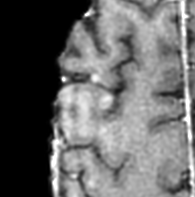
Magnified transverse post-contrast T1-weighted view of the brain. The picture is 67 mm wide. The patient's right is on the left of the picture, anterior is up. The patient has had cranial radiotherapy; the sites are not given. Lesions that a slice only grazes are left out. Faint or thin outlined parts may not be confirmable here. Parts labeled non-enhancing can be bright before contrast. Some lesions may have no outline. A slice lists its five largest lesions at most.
An enhancing metastasis, 4 mm, lies in the right frontoparietal region. There is a metastasis in the right frontal lobe, measuring 4 mm. An enhancing metastasis in the right frontal lobe measures 6 × 5 mm.